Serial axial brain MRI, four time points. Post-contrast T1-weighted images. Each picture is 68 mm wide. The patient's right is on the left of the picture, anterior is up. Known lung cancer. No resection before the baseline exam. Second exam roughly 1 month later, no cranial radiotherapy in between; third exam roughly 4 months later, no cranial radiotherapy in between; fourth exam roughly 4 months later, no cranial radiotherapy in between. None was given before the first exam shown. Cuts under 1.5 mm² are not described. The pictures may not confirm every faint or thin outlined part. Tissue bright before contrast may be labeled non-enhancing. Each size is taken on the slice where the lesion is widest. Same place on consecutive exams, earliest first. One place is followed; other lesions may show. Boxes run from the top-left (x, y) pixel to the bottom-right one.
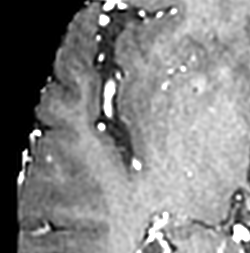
First exam: 2 mm, 0.006 mL, box (46, 156) to (53, 162).
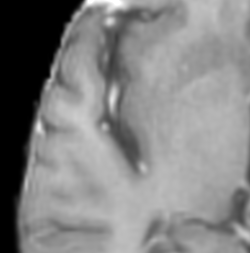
Second exam: no lesion outlined at this place.
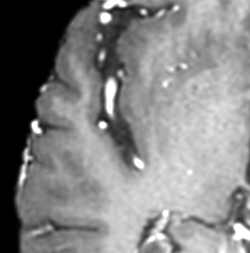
Third exam: no lesion outlined at this place.
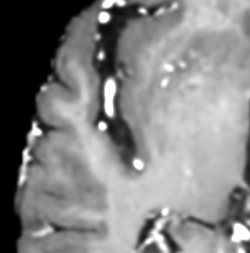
Fourth exam: no lesion outlined at this place.
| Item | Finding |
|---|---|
| Lesion | lesion in the right temporal lobe |
| Second exam | has no outline now; it measured 2 mm |
| Third exam | still has no outline |
| Fourth exam | still has no outline |